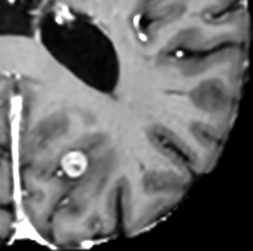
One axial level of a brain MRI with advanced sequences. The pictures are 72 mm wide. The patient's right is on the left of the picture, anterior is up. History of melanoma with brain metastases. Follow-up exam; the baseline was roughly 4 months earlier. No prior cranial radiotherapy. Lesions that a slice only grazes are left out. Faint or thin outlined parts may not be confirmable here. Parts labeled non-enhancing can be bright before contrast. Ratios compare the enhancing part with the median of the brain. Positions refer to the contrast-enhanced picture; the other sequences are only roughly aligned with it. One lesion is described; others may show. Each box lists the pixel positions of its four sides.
T1-weighted post-gadolinium image.
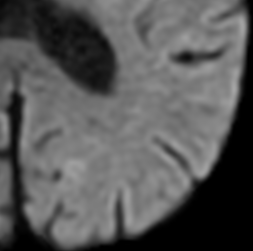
Diffusion-weighted image.
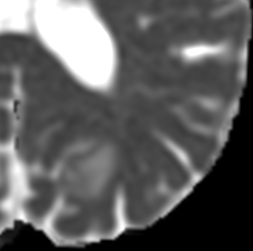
ADC map.
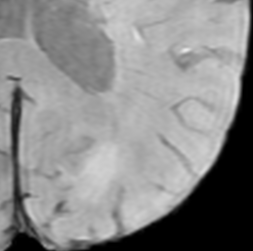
Susceptibility-weighted image.
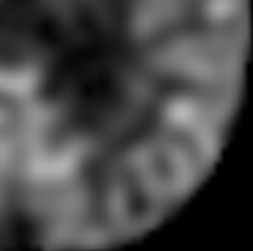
Arterial spin labeling perfusion image.
Findings: In the left parieto-occipital region there is an enhancing lesion, 9 × 8 mm. In the picture: box left=60, top=151, right=88, bottom=179. The ADC of the enhancing part is about 1.3 times that of brain. There is no marked susceptibility signal loss in it. The ASL signal of the enhancing part is about 1.6 times that of brain.